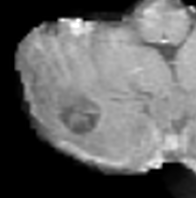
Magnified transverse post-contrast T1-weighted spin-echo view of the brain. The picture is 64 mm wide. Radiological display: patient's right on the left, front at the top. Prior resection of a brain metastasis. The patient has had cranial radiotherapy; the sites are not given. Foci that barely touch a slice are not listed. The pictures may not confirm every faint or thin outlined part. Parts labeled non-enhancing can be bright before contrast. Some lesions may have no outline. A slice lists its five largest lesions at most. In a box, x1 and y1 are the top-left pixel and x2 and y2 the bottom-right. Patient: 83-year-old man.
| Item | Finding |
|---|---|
| Cavity | in the right cerebellar hemisphere, 17 × 15 mm; box x1=51 y1=89 x2=98 y2=135 |
| Lesion 1 | enhancement along the surgical cavity in the right cerebellar hemisphere, 7 × 4 mm, faint; box x1=62 y1=79 x2=83 y2=92 |